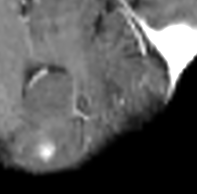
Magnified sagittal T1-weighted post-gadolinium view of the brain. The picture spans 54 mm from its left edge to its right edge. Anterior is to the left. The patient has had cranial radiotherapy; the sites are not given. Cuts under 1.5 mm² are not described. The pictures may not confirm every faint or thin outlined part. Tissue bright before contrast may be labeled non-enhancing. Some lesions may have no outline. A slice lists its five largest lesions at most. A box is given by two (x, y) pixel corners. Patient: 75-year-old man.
There is an enhancing metastasis in the left medial cerebellum, measuring 6 × 5 mm. In the picture: box (37, 145)-(56, 163).